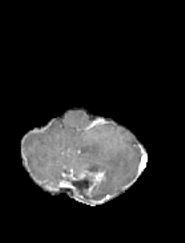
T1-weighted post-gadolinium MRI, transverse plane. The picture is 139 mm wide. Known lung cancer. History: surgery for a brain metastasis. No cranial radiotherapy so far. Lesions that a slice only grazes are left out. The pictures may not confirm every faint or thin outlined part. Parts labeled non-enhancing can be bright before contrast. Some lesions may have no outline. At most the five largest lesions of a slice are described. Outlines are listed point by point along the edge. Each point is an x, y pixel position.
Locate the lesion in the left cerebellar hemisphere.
Outline (99, 170) (104, 171) (100, 176) (101, 178) (100, 180) (98, 180) (98, 177) (97, 176) (96, 177) (95, 174) (92, 175) (90, 173).
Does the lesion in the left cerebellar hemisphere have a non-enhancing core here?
No non-enhancing core is outlined in it.